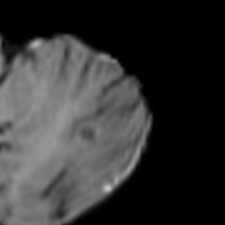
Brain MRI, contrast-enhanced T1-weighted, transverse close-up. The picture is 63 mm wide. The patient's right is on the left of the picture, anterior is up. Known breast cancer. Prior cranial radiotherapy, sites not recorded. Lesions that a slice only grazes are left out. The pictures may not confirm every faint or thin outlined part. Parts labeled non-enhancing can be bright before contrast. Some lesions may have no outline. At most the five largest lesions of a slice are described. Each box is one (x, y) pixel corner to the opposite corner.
Findings: Postoperative cavity in the left cerebellar hemisphere, 4 mm. Position: box (82, 128) to (95, 141).
Impression: Surgical cavity.